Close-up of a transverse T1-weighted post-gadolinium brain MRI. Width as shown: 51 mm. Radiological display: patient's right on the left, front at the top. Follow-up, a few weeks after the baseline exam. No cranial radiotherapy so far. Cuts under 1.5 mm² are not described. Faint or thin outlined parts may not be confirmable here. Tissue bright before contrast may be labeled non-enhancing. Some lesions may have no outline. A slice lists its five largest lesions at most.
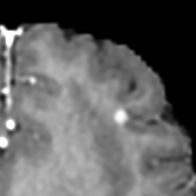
- There is an enhancing metastasis in the left frontal lobe, measuring 5 mm.